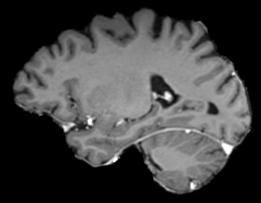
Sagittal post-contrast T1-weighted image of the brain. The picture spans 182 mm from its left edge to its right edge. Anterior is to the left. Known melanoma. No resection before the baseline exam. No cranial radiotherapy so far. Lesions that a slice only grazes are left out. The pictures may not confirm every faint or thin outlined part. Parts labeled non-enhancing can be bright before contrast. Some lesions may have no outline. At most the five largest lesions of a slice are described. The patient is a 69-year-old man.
{"lesion 1": "lesion in the left cerebellar hemisphere, 9 × 8 mm, with a part labeled non-enhancing"}